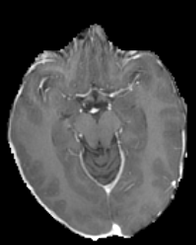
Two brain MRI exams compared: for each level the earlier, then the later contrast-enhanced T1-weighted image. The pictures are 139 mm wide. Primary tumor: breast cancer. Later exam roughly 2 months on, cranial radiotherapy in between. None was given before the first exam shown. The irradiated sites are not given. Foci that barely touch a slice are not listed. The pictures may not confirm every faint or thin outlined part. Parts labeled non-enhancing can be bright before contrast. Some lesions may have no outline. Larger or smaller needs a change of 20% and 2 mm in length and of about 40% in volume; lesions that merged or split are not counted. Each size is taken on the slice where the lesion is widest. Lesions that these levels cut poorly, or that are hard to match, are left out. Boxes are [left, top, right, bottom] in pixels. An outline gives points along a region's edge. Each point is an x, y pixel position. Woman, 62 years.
Level 1, earlier: lesion over the right cerebral hemisphere, 156 mm.
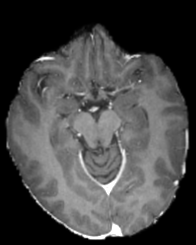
Level 1, later: the lesion over the right cerebral hemisphere has a volume of 6.1 mL, previously 35 mL.
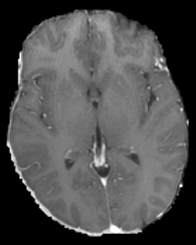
Level 2, earlier: lesion over the right cerebral hemisphere, 156 mm.
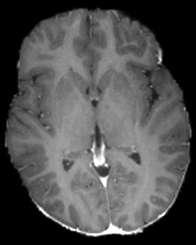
Level 2, later: the lesion over the right cerebral hemisphere has a volume of 6.1 mL, previously 35 mL.
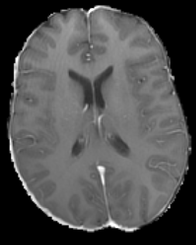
Level 3, earlier: lesion over the right cerebral hemisphere, 156 mm, parts at (17, 168) and outline 35,29 38,31 28,42 28,46 25,48 24,53 21,55 21,60 18,64 18,69 20,70 20,74 17,77 17,95 13,98 11,93 14,91 14,88 11,86 11,83 14,81 15,57 23,49 24,43 27,41 27,37; lesion over the left frontal region, 73 mm, faint, parts at outline 116,10 121,10 123,13 132,14 134,17 139,17 142,18 143,20 145,20 149,25 153,28 155,32 158,34 159,39 165,49 159,45 158,42 156,40 154,40 152,38 151,34 149,33 149,32 146,30 137,20 135,20 134,18 125,17 124,15 117,13 and outline 166,64 168,64 169,71 166,69 and (171, 75); lesion at the surface of the right frontal lobe, 5 mm, faint, box [47, 15, 52, 20]; lesion in the right frontal lobe, 2 mm, faint, box [41, 23, 43, 25].
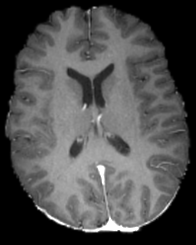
Level 3, later: the lesion over the right cerebral hemisphere has a volume of 6.1 mL, previously 35 mL, outline 33,200 38,203 39,206 47,210 52,216 54,216 59,220 62,220 63,222 68,223 69,225 75,226 76,228 89,229 90,232 85,232 85,231 82,229 74,229 71,228 70,226 67,226 66,225 60,225 59,223 55,222 54,220 48,218 43,212 41,212 41,211 37,208; the lesion over the left frontal region has a volume of 3.6 mL, previously 5.7 mL, parts at outline 170,200 173,200 172,203 170,204 170,206 167,208 167,210 164,212 162,216 158,217 156,220 151,221 150,223 147,224 146,226 142,226 140,229 137,231 124,231 132,229 133,227 138,227 140,226 141,224 146,223 147,221 152,220 154,217 158,216 159,214 162,212 164,209 164,207 166,206 167,203 170,202 and outline 174,194 176,194 176,197 175,197 173,198 173,195; the lesion at the surface of the right frontal lobe has no outline now; it measured 5 mm; the lesion in the right frontal lobe has no outline now; it measured 2 mm.
Among the lesions described: two no longer outlined.